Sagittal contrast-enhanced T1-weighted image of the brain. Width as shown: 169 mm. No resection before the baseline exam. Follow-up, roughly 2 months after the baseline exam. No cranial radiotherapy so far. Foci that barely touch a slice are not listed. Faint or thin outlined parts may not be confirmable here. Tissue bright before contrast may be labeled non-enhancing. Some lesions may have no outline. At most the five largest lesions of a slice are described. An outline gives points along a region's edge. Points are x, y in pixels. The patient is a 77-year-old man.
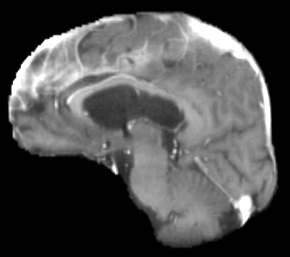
{"lesion 1": "thin, surface-based enhancing metastasis over the paramedian frontal region, 32 mm from end to end in two parts; parts at outline 87,23 91,23 85,27 82,30 78,31 77,33 75,34 71,34 69,36 65,37 65,33 67,31 69,30 73,30 76,27 81,27 and outline 111,15 115,15 116,17 115,18 104,20 97,23 96,21 102,17 108,17"}